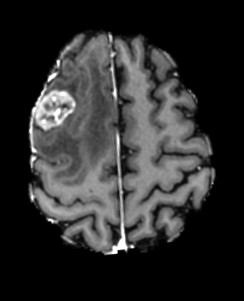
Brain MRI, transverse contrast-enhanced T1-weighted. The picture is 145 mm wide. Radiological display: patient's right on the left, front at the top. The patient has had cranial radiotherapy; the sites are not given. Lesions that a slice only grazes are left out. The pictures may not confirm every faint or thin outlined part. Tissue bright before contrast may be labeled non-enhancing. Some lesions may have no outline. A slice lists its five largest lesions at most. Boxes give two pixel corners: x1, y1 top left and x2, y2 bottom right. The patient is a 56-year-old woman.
- There is a metastasis in the right frontal lobe, measuring 38 × 23 mm. Its center does not enhance. In the picture: box x1=29 y1=85 x2=76 y2=146.